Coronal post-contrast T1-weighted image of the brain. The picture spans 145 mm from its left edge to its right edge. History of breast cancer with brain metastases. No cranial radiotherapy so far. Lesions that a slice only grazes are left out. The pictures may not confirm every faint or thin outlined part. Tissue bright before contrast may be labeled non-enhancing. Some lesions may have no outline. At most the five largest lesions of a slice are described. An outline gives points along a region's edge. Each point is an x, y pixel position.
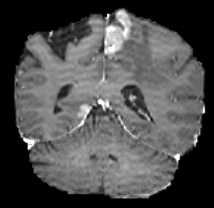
{"lesions on this slice": 2, "lesion 1": "metastatic lesion in the right cerebral hemisphere, 13 × 8 mm; outline 81,104 91,105 90,112 88,115 78,119 76,117 76,113 79,110 79,106", "lesion 2": "enhancing mass in the left frontoparietal region, 34 × 18 mm, small non-enhancing parts; outline 119,9 125,9 131,19 132,26 129,33 131,39 126,40 122,49 113,57 108,57 105,54 106,29 108,25 112,25 116,21 115,14"}